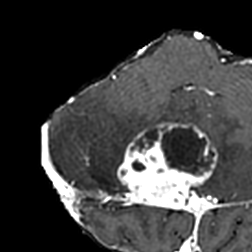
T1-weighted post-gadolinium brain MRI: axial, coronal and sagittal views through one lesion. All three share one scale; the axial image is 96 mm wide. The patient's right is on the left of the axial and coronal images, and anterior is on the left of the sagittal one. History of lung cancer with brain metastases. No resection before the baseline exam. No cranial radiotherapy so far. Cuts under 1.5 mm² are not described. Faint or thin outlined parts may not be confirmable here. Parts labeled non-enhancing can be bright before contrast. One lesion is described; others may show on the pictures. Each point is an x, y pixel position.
Axial: 40 × 33 mm, (161, 164).
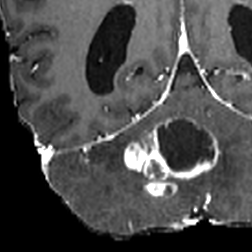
Coronal: 37 × 31 mm, (178, 148).
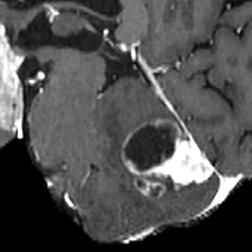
Sagittal: 37 × 32 mm, (154, 152).
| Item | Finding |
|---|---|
| Lesion | centrally non-enhancing metastasis in the medial cerebellum, mostly on the right |
| Size | 40 × 33 mm axial, 32 mm high, 16 mL |
| Non-enhancing core | 33% |